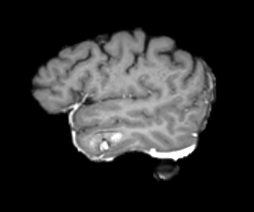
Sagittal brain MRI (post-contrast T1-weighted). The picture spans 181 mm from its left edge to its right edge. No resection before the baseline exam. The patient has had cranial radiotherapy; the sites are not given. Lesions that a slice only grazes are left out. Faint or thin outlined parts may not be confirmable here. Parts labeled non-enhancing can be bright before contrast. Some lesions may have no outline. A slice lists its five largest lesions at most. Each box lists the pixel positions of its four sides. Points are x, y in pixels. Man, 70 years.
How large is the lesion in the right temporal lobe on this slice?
About 28 × 16 mm.
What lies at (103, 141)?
In the right temporal lobe there is a metastatic lesion, 28 × 16 mm. It has a part labeled non-enhancing.